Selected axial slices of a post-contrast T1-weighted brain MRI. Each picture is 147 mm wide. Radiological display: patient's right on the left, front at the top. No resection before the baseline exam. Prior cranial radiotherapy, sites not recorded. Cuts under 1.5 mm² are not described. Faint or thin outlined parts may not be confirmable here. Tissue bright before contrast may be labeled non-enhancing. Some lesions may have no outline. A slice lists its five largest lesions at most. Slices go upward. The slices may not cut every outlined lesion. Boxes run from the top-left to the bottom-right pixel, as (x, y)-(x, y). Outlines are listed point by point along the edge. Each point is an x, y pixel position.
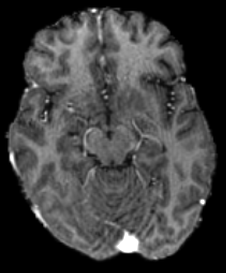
Slice 1: No lesion marked on this slice.
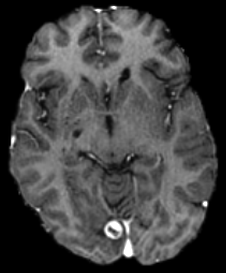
Slice 2: Enhancing lesion near the tentorium on the right, 14 × 13 mm, box (104, 219)-(122, 239).
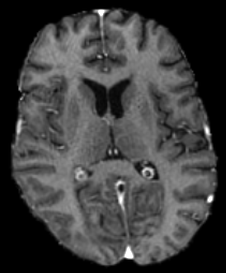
Slice 3: No metastasis recorded here.
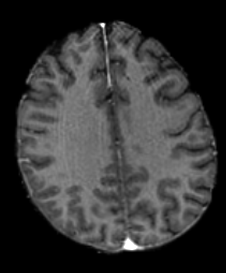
Slice 4: No metastasis recorded here.
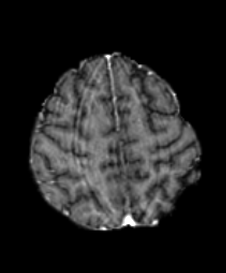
Slice 5: No metastasis recorded here.
One metastasis of 14 × 13 mm (1.0 mL) lies near the tentorium on the right.